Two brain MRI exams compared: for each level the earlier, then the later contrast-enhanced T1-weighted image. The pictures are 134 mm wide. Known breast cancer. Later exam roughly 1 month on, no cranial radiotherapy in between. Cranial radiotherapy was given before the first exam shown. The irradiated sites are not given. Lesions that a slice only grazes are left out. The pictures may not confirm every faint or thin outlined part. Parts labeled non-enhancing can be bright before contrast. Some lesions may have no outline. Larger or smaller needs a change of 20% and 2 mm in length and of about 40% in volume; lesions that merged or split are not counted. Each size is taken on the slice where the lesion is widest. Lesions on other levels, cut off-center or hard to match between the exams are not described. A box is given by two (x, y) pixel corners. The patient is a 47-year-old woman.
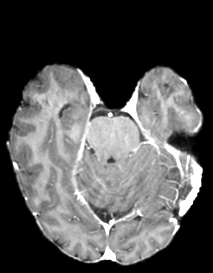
Level 1, earlier: lesion in the right medial cerebellum, 5 mm, box (97, 178)-(101, 183).
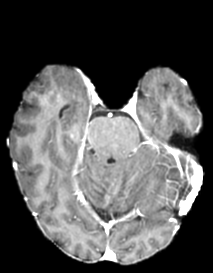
Level 1, later: the lesion in the right medial cerebellum measures 4 mm, previously 5 mm (volume 0.03 to 0.02 mL), box (97, 178)-(102, 182).
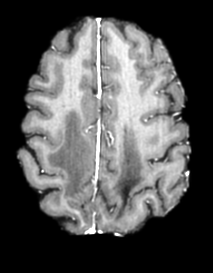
Level 2, earlier: lesion in the paramedian frontal region, 4 mm, box (109, 96)-(113, 99).
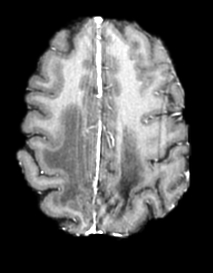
Level 2, later: the lesion in the paramedian frontal region measures 3 mm against 4 mm before (volume 0.01 to 0.005 mL), box (109, 97)-(113, 100).
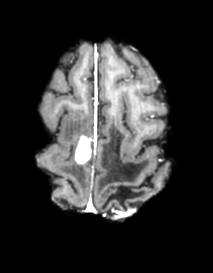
Level 3, earlier: lesion in the right frontal lobe, 20 mm, box (74, 135)-(92, 166).
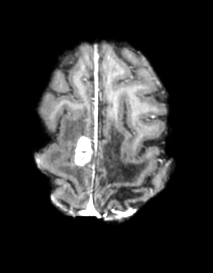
Level 3, later: the lesion in the right frontal lobe measures 20 mm, previously 20 mm (volume 1.9 to 2.4 mL), box (74, 137)-(93, 167).
{"lesions described": 3}